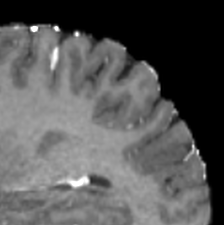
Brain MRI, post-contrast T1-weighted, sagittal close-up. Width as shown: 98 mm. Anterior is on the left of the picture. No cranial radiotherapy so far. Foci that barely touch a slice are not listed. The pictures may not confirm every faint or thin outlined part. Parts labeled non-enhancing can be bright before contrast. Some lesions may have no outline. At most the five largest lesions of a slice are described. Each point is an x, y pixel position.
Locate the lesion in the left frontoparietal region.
(53, 55).
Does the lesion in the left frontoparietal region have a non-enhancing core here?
No non-enhancing core is outlined in it.